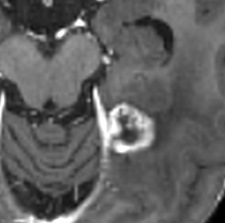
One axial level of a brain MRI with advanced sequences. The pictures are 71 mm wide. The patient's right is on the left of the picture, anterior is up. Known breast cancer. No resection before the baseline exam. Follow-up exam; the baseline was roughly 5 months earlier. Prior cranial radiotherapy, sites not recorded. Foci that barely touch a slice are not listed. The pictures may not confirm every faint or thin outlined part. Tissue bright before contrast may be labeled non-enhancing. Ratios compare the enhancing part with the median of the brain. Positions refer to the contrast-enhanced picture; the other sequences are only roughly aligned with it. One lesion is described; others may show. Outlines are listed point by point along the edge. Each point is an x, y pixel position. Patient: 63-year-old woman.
T1-weighted post-gadolinium image.
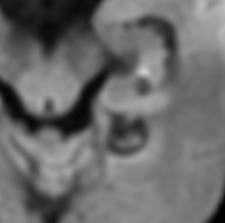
Diffusion-weighted image.
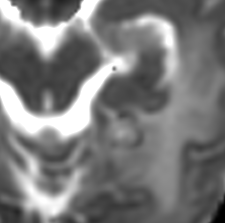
ADC map.
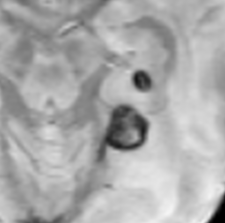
Susceptibility-weighted image.
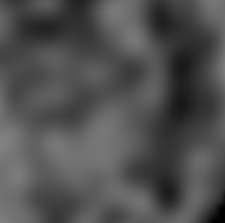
ASL perfusion image.
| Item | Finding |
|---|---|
| Lesion | metastasis near the tentorium on the left, 18 × 17 mm, non-enhancing center; outline 120,102 134,104 153,118 153,143 147,151 122,155 108,149 104,139 108,112 |
| ADC | ratio 1.3 |
| Perfusion | ratio 1.0 |